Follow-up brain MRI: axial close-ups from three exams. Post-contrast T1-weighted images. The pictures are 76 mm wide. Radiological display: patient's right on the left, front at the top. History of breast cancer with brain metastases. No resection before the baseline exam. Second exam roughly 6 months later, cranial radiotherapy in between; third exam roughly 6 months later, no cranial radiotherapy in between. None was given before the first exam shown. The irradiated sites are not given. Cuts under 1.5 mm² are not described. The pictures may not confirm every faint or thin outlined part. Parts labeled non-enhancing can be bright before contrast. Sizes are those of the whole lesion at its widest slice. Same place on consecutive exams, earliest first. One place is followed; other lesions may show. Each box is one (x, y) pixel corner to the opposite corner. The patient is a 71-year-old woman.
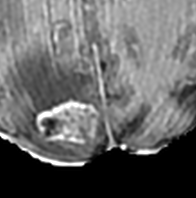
First exam: 26 × 19 mm, 4.2 mL, box (37, 98) to (100, 144).
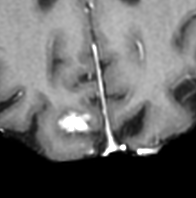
Second exam: 15 × 10 mm, 0.43 mL, box (58, 111) to (91, 133).
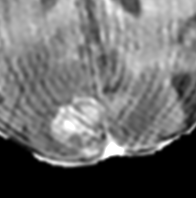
Third exam: 25 × 21 mm, 2.8 mL in two parts, parts at box (52, 95) to (100, 144) and box (83, 147) to (91, 153).
The images follow a lesion in the right parieto-occipital region. On the second exam, it decreased from 26 to 15 mm (volume 4.2 to 0.43 mL). On the third exam, it has a volume of 2.8 mL, previously 0.43 mL.